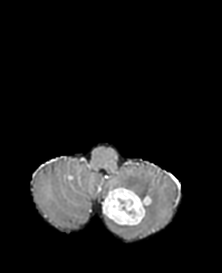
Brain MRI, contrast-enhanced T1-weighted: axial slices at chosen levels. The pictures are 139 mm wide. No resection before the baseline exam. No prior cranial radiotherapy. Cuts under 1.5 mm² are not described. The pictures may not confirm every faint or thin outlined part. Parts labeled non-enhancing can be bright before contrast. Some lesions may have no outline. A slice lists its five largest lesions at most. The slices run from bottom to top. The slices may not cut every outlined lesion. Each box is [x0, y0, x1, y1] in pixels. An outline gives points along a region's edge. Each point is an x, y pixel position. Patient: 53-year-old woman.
Slice 1: Enhancing metastasis in the right cerebellar hemisphere, 4 mm, box [68, 175, 74, 181]; enhancing mass in the left cerebellar hemisphere, 32 × 26 mm, outline 118,187 134,191 142,199 147,194 151,197 152,203 145,208 145,218 140,224 121,226 103,214 106,195.
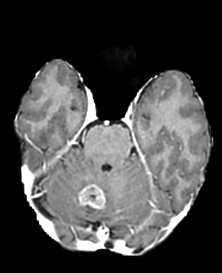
Slice 2: Enhancing lesion in the right cerebellar hemisphere, 20 × 17 mm, outline 89,184 96,184 105,192 106,209 97,211 80,206 78,194; enhancing nodule in the left medial cerebellum, 3 mm, box [116, 209, 120, 213].
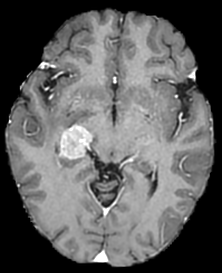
Slice 3: Metastasis in the right cerebral hemisphere, 25 × 22 mm, outline 74,124 90,131 93,141 84,158 71,161 59,155 59,142 62,132.
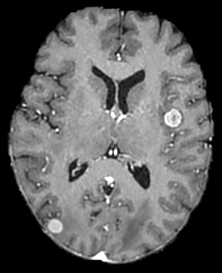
Slice 4: Metastatic lesion in the right parieto-occipital region, 11 × 10 mm, outline 52,219 58,219 62,222 64,228 61,233 53,234 48,230 47,223; enhancing lesion in the left fronto-insular region, 13 × 12 mm, outline 171,108 178,109 182,116 181,124 178,127 173,128 167,126 164,123 164,114 169,111.
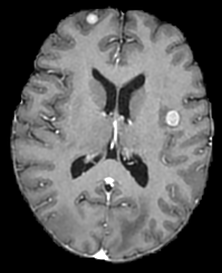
Slice 5: Enhancing lesion in the right frontal lobe, 8 × 8 mm, outline 90,13 94,13 98,16 98,21 94,25 90,25 86,22 86,17; metastasis in the left fronto-insular region, 10 × 9 mm, outline 174,110 180,116 179,123 173,126 166,121 167,113.
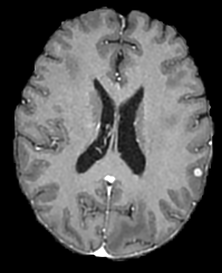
Slice 6: Enhancing nodule in the left parietal lobe, 7 × 6 mm, outline 196,167 199,167 203,172 203,175 198,178 193,173.
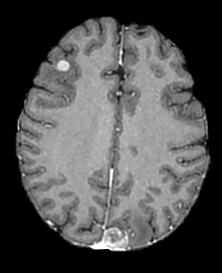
Slice 7: Enhancing metastasis in the right frontal lobe, 9 × 9 mm, outline 61,58 71,63 66,74 56,69 56,64; enhancing nodule in the right parieto-occipital region, 3 mm, box [97, 224, 100, 228]; metastasis in the left parieto-occipital region, 17 × 14 mm, outline 115,226 128,232 128,246 122,251 115,251 106,245 105,231.
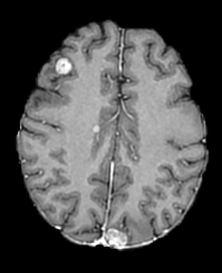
Slice 8: Metastatic lesion in the right frontal lobe, 12 × 11 mm, outline 60,58 67,58 72,65 72,70 67,75 58,75 56,72 56,63; enhancing metastasis in the right frontal lobe, 5 × 5 mm, outline 95,124 101,128 98,134 91,130; enhancing metastasis in the left parieto-occipital region, 15 × 12 mm, outline 108,229 117,229 126,234 127,243 124,248 115,248 109,243 106,238.
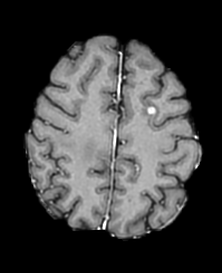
Slice 9: Metastasis in the left frontal lobe, 6 × 6 mm, outline 149,105 156,108 156,114 146,113.
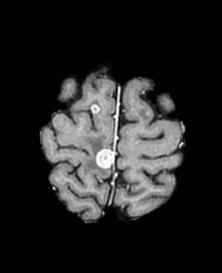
Slice 10: Enhancing lesion in the right frontal lobe, 7 × 7 mm, outline 92,104 97,104 97,105 100,107 101,110 99,113 97,114 93,114 91,112 90,106; metastatic lesion in the right frontoparietal region, 14 × 12 mm, outline 103,148 110,148 114,152 114,164 109,169 102,169 96,163 97,153; faint lesion in the left frontal lobe, 3 mm, box [145, 112, 150, 116].
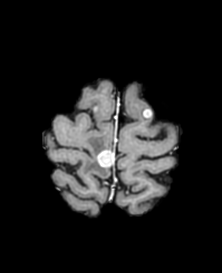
Slice 11: Enhancing lesion in the right frontal lobe, 3 mm, box [94, 107, 97, 111]; enhancing lesion in the right frontoparietal region, 12 × 11 mm, outline 102,151 112,151 114,154 114,163 111,167 101,167 97,162 97,156; enhancing nodule in the left frontal lobe, 7 × 7 mm, outline 145,108 150,108 153,112 153,116 151,118 146,119 143,117 142,112.
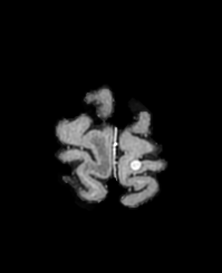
Slice 12: Metastasis in the left frontoparietal region, 8 × 7 mm, outline 133,159 142,162 142,166 137,172 129,167.
Outlined metastases on these slices: 18. The largest by volume, 32 × 26 mm, is in the left cerebellar hemisphere.